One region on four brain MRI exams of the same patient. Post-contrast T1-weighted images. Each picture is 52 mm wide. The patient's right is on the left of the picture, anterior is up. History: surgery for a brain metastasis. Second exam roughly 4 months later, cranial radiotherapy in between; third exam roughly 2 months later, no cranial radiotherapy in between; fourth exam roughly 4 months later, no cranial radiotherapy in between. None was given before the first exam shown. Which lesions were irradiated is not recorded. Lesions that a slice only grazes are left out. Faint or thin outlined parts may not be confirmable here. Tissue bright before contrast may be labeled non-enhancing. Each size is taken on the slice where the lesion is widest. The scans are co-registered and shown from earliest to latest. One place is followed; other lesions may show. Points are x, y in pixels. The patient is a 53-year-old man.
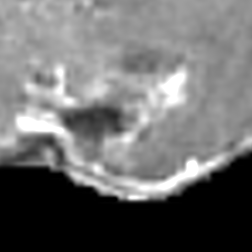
First exam: 8 × 5 mm, 0.04 mL, (59, 98).
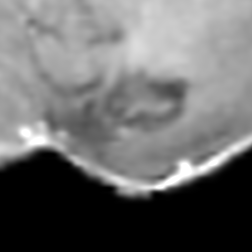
Second exam: no lesion outlined at this place.
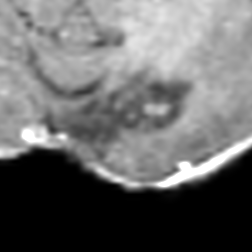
Third exam: no lesion outlined at this place.
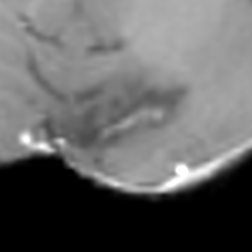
Fourth exam: no lesion outlined at this place.
Target: enhancing tissue at the cavity margin in the cerebellum near the midline. On the second exam, it has no outline now; it measured 8 mm. On the third exam, it still has no outline. On the fourth exam, it still has no outline.